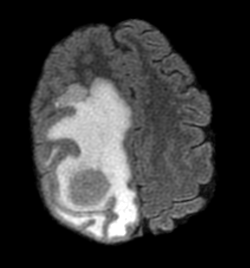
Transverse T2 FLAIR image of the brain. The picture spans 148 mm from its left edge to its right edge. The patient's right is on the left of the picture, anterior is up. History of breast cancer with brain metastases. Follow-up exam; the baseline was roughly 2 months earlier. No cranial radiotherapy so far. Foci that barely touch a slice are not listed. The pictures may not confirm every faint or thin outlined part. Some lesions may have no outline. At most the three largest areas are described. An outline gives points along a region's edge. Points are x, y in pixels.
Findings: A lesion of 34 × 29 mm in the right frontoparietal region has surrounding bright signal, in keeping with edema, over 96 × 56 mm. Extent of the bright signal: outline 97,78 112,83 130,108 131,125 124,148 130,167 128,185 136,192 137,220 125,237 112,240 97,240 54,214 44,191 49,172 39,162 39,155 47,156 55,144 46,138 46,130 74,110 70,104 83,99, except outline 65,141 74,143 77,146 78,152 70,152 54,163 58,153 60,153 63,150 61,143 and outline 86,153 95,167 109,175 111,193 101,206 77,210 65,201 65,174.
Impression: Perilesional edema.